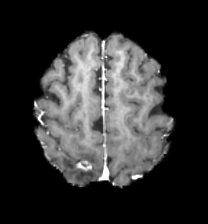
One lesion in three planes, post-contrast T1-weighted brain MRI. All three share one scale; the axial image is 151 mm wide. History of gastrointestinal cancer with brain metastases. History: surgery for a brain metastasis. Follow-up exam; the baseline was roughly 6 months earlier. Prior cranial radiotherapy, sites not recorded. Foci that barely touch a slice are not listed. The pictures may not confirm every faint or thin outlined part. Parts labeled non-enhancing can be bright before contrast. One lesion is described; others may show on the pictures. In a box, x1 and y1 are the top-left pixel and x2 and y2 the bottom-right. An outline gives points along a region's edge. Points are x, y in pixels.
Axial: 13 mm from end to end in two parts, parts at outline 77,162 80,162 80,164 82,167 92,168 92,170 87,172 78,170 77,168 75,168 75,164 76,164 and box x1=81 y1=160 x2=91 y2=165.
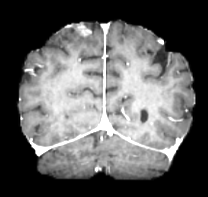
Coronal: 14 mm long and up to 5 mm thick, outline 80,22 84,22 84,25 80,25 81,28 85,31 92,32 90,36 84,38 80,36 79,33 75,32 74,27 77,26 75,26.
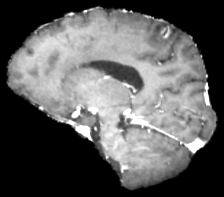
Sagittal: 10 mm long and up to 3 mm thick, box x1=160 y1=26 x2=172 y2=39.
Findings: There is enhancement along the surgical cavity over the right frontoparietal region. It extends over 13 mm in the axial plane and 13 mm in height; volume 0.36 mL.